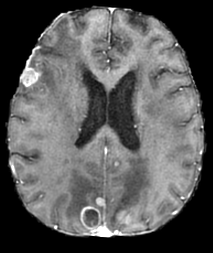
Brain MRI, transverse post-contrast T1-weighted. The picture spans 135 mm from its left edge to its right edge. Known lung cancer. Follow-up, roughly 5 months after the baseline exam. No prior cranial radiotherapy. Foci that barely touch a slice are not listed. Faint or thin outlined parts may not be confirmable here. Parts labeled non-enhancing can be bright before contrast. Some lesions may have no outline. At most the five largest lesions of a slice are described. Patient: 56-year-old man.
Postoperative cavity in the right frontal lobe, 22 × 17 mm. In the right frontal lobe there is enhancing tissue at the cavity margin, 14 × 11 mm. There is a centrally non-enhancing metastasis in the right parieto-occipital region, measuring 24 × 16 mm. It is ring-enhancing. An enhancing lesion, 3 mm, lies in the left cerebral hemisphere. In the left parieto-occipital region there is an enhancing mass, 11 × 9 mm.